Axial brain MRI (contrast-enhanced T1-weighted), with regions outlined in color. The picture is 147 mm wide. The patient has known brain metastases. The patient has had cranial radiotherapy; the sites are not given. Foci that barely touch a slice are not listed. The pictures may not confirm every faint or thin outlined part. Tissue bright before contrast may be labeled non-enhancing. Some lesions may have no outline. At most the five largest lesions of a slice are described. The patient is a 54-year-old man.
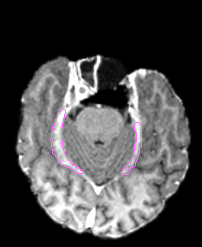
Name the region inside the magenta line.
There is an enhancing metastasis near the tentorium on the right, measuring 48 × 19 mm. Near the tentorium on the left there is an enhancing mass, 39 × 9 mm.